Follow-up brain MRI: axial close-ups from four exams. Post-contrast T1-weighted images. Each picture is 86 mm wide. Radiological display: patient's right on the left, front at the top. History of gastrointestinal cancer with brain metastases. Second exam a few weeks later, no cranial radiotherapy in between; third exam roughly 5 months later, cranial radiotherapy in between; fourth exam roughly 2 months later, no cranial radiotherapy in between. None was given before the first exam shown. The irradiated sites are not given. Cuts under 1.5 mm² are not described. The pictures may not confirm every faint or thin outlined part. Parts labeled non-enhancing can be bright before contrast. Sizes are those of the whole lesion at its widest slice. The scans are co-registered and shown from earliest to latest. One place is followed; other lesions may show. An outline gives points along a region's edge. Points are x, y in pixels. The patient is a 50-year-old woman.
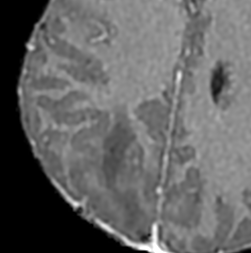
First exam: no lesion outlined at this place.
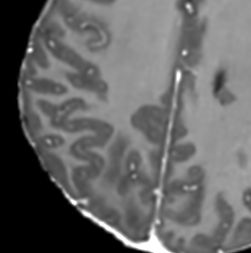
Second exam: no lesion outlined at this place.
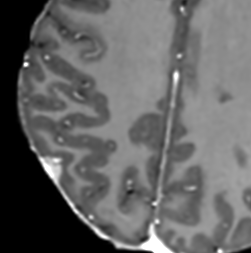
Third exam: 10 × 7 mm, 0.22 mL, outline 44,157 61,160 63,174 59,177 58,183 53,183 42,168 40,160.
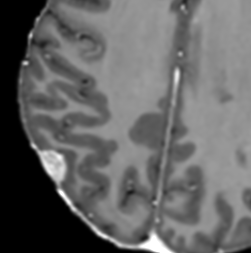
Fourth exam: 16 × 9 mm, 0.59 mL, outline 43,148 53,148 67,157 65,178 60,186 45,173 46,168 38,153.
Findings: A metastasis in the right parieto-occipital region is followed. On the second exam, it has no outline yet. On the third exam, it is new, measuring 10 mm. On the fourth exam, it has grown from 10 to 16 mm (volume 0.22 to 0.59 mL).
Impression: New lesion in the right parieto-occipital region.